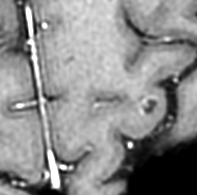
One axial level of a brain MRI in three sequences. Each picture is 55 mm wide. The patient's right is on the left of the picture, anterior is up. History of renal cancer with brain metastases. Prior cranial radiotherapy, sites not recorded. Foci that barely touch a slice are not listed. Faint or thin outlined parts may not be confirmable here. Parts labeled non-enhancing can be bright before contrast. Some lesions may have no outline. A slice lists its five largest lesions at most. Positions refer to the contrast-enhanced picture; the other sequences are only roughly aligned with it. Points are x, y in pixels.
Contrast-enhanced T1-weighted image.
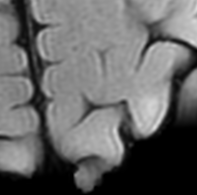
FLAIR image.
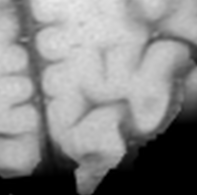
Unenhanced T1-weighted image.
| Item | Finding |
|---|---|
| Cavity | in the left frontoparietal region, 5 mm, edema 6 × 2 mm; (152, 103) |
| Lesion 1 | enhancing tissue at the cavity margin in the left frontoparietal region, 7 × 4 mm, touched by the same edema; (145, 103) |